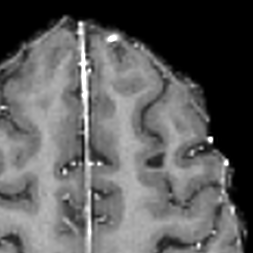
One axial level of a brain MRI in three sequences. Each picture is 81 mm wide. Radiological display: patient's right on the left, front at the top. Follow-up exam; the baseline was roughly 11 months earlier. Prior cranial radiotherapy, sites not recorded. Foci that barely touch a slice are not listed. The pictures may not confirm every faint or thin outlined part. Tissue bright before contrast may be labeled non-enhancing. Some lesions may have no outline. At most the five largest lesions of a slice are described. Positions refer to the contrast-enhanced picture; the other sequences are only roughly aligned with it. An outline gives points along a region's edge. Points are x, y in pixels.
Contrast-enhanced T1-weighted image.
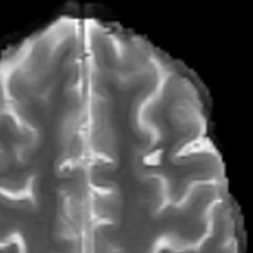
T2-weighted image.
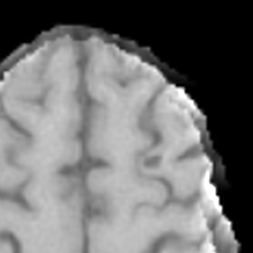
Unenhanced T1-weighted image.
- Postoperative cavity in the left frontal lobe, 7 × 5 mm. Position: outline 151,152 163,153 162,165 150,167 142,164.